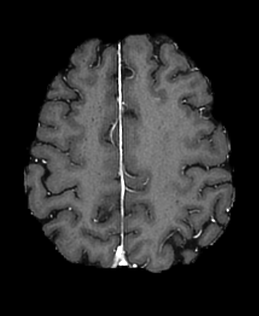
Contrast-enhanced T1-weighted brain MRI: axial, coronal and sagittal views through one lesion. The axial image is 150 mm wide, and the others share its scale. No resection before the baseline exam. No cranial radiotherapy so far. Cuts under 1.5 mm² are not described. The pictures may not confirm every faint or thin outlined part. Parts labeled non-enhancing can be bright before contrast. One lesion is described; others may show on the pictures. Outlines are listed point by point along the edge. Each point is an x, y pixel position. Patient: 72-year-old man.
Axial: 16 × 1 mm, outline 122,173 124,179 124,197 122,200.
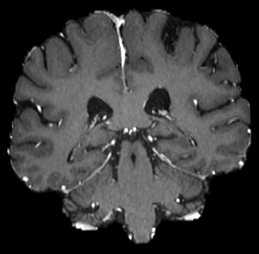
Coronal: 12 × 4 mm, outline 120,42 123,44 123,46 126,50 124,55 124,63 122,63 122,50 120,46.
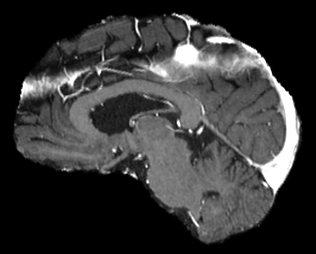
Sagittal: 15 × 12 mm, outline 188,44 197,50 197,59 199,61 193,63 174,62 173,57 176,54 175,52 177,48.
Findings: There is an enhancing metastasis in the paramedian frontoparietal region. It measures 16 × 1 mm in the axial plane and 12 mm in total height, with a volume of 0.17 mL.